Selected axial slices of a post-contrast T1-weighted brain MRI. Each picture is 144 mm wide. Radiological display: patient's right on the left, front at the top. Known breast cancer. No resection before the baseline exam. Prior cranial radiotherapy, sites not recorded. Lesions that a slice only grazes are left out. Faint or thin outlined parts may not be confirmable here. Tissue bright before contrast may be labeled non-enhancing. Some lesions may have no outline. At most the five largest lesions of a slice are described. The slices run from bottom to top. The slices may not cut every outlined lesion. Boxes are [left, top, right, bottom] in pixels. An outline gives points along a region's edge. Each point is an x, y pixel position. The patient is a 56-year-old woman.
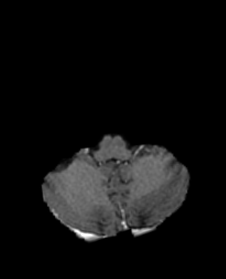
Slice 1: No lesion marked on this slice.
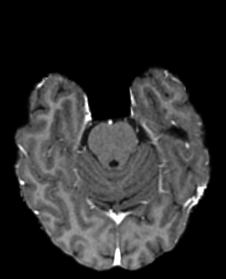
Slice 2: No lesion marked on this slice.
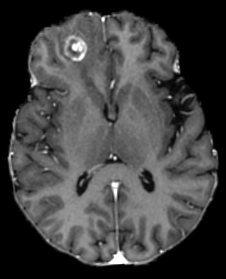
Slice 3: Enhancing lesion in the right frontal lobe, 19 × 16 mm, outline 69,34 78,35 87,44 87,54 82,62 73,62 64,55 64,38.
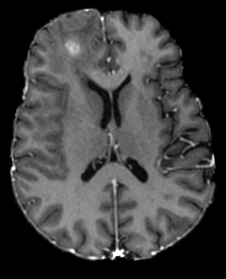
Slice 4: Enhancing lesion in the right frontal lobe, 10 × 8 mm, outline 69,41 75,42 79,45 78,54 71,55 68,52 66,44.
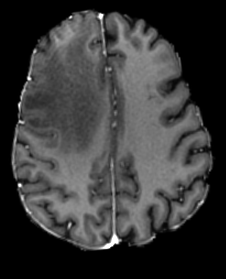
Slice 5: Enhancing mass in the right frontal lobe, 30 × 4 mm in three parts, parts at outline 21,101 20,105 20,119 17,114 19,112 18,111 18,104 and outline 27,82 27,86 25,89 25,92 23,95 22,100 20,99 20,95 23,89 23,86 and outline 29,74 31,74 30,77 31,79 28,80 27,77.
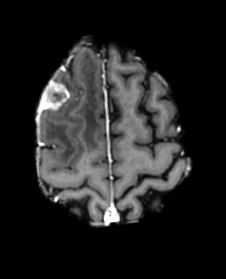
Slice 6: Enhancing lesion in the right frontal lobe, 41 × 16 mm, outline 54,75 57,76 55,81 64,85 67,88 69,91 69,98 64,102 58,110 46,109 41,113 40,135 36,136 36,116 39,114 38,112 39,105 42,100 42,96 45,88 49,84.
- Number of metastases: two; total tumor volume 10 mL.
- The largest by volume lies in the right frontal lobe and measures 41 × 16 mm.